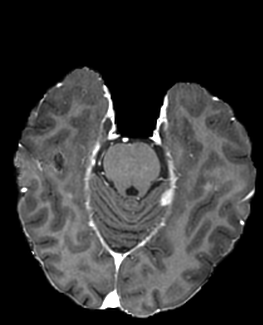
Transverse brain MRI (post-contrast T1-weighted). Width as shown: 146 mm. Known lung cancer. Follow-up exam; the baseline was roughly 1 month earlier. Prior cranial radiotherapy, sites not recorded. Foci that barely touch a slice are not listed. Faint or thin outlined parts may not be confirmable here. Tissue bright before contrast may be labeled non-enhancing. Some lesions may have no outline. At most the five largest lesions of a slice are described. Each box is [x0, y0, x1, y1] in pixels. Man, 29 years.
Two lesions are outlined on this slice. There is an enhancing lesion in the right temporal lobe, measuring 2 mm. Location in the picture: box [69, 194, 72, 198]. There is an enhancing lesion near the tentorium on the left, measuring 11 × 7 mm. Location in the picture: box [159, 188, 175, 206].